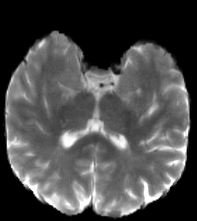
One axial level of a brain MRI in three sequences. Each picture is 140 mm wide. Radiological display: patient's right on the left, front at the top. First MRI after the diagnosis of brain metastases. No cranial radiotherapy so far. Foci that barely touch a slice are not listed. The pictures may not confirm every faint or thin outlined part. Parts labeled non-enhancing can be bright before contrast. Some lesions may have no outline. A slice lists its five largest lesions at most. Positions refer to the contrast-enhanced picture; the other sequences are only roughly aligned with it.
T2-weighted image.
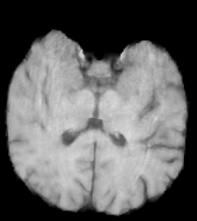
Unenhanced T1-weighted image.
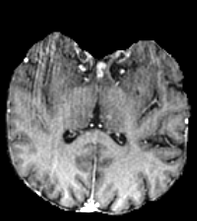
Contrast-enhanced T1-weighted image.
This slice shows two metastases. A metastatic lesion, 14 × 7 mm, lies in the paramedian frontal region. In the left deep gray matter there is an enhancing metastasis, 5 × 4 mm.